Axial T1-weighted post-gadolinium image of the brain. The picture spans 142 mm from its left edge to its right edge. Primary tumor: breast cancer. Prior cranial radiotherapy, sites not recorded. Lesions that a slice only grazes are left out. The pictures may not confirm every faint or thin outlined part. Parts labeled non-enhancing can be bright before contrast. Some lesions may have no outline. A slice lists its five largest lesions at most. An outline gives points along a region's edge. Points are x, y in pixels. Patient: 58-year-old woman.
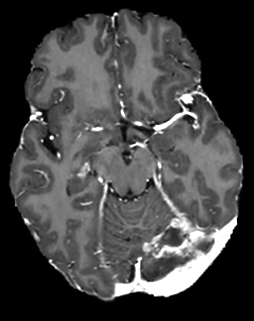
There is a surgical cavity near the tentorium on the left, 21 × 12 mm on this slice. Position: outline 170,227 181,228 182,233 186,233 187,237 180,247 172,248 165,246 161,252 155,255 153,245 155,245 164,232. Near the tentorium on the left there is enhancing tissue at the cavity margin, 28 × 22 mm in three parts. Position: parts at outline 160,233 164,233 162,238 158,241 158,244 154,246 154,245 153,250 145,255 143,251 144,242 149,243 153,239 154,235 158,235 and outline 187,235 190,235 190,239 188,241 190,242 190,248 184,249 183,257 177,256 174,253 167,253 160,259 155,259 153,257 153,253 157,255 165,245 172,248 176,248 180,246 and outline 173,218 178,218 181,221 182,225 186,229 187,233 182,234 180,228 173,228 171,226 164,231.